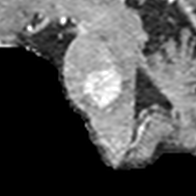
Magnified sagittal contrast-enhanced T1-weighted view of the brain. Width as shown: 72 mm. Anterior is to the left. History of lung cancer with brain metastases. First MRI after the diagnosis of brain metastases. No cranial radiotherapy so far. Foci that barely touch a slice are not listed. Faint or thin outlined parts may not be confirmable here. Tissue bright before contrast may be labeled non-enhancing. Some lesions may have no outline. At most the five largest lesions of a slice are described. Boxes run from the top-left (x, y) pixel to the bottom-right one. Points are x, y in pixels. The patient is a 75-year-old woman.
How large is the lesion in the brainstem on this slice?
About 16 × 14 mm.
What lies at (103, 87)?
An enhancing metastasis in the brainstem measures 16 × 14 mm.
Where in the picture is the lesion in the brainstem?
Box (81, 68) to (123, 108).